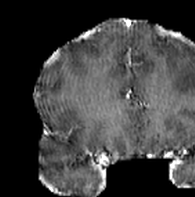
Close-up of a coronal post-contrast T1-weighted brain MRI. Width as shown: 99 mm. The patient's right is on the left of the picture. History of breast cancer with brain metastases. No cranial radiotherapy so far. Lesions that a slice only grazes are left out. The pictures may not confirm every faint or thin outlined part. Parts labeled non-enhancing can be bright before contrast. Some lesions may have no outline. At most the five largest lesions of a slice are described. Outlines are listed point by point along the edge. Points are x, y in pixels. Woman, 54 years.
Over the right frontal region there is a plaque-like enhancing deposit, 12 mm long and up to 4 mm thick. Location in the picture: outline 58,48 60,48 62,50 61,57 59,58 56,62 51,64 49,66 44,66 44,62 45,62 47,60 47,59 48,59 51,56 53,52. There is a sheet-like enhancing lesion over the right frontal region, measuring 14 mm long and up to 3 mm thick. Location in the picture: outline 95,26 99,26 93,36 83,37 81,41 75,41 76,37 91,30. A sheet-like enhancing lesion, 22 mm long and up to 4 mm thick in the part shown, lies over the left frontal region. Location in the picture: outline 157,26 161,26 166,30 169,31 178,31 184,36 187,37 189,40 193,41 194,44 194,48 189,44 188,41 179,40 176,37 161,36 160,33 157,30.